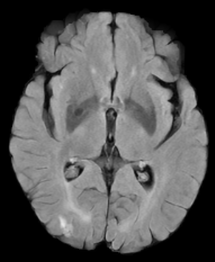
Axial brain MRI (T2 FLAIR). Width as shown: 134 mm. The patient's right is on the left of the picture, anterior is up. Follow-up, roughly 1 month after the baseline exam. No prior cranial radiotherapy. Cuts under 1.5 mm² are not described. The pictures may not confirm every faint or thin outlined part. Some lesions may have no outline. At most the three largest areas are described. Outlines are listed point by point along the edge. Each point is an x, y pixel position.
{"edema 1": "15 × 8 mm; outline (59, 214) (75, 227) (70, 239) (60, 231)"}